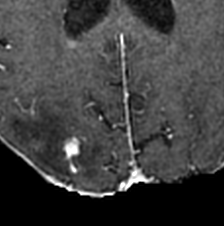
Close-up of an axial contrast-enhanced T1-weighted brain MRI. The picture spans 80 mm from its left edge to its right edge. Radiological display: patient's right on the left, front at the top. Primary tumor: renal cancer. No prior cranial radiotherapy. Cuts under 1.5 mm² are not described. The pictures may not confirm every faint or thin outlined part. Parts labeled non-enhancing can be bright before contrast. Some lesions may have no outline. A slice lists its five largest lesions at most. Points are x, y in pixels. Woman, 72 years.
{"lesion 1": "metastatic lesion in the right parieto-occipital region, 13 × 7 mm in two parts; parts at (71, 147) and (72, 168)", "lesion 2": "enhancing nodule in the right parietal lobe, 4 mm; (72, 44)"}